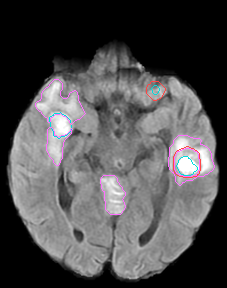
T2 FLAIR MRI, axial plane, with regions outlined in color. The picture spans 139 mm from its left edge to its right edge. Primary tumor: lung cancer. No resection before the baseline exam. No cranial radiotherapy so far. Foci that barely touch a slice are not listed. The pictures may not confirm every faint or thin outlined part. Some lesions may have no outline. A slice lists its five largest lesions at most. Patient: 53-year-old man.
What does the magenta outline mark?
Edema, covering 11.7 cm² of this slice.
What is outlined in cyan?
The part labeled non-enhancing, 15 × 13 mm.
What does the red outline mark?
A metastasis in the right temporal lobe measures 15 × 13 mm. In the left frontotemporal region there is a metastasis, 12 × 11 mm. A metastasis, 19 × 19 mm, lies in the left temporal lobe.